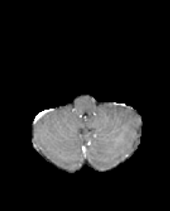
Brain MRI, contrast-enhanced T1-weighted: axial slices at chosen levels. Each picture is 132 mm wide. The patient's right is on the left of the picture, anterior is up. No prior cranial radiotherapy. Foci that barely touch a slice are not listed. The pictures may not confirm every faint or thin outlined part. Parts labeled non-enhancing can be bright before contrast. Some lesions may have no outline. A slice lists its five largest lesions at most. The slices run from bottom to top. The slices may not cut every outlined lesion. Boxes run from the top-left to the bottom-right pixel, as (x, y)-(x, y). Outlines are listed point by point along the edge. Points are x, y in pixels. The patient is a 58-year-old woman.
Slice 1: Metastasis in the left medial cerebellum, 3 mm, box (93, 134)-(96, 137).
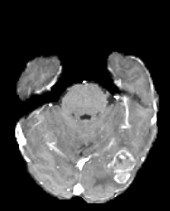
Slice 2: Metastasis near the tentorium on the left, 29 × 23 mm, box (106, 147)-(137, 184).
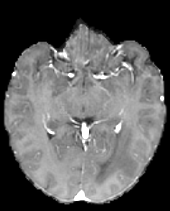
Slice 3: No metastasis is outlined at this level.
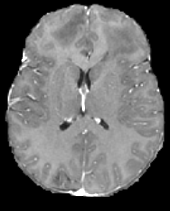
Slice 4: No lesion marked on this slice.
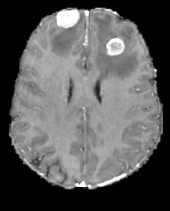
Slice 5: Enhancing metastasis in the right frontal lobe, 20 × 16 mm, box (56, 9)-(80, 29); metastasis in the left frontal lobe, 17 × 15 mm, box (106, 38)-(125, 56).
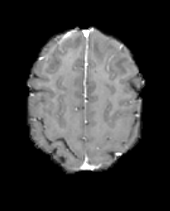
Slice 6: No metastasis recorded here.
Four metastases are outlined on this exam, with a total volume of 12 mL. The largest by volume lies near the tentorium on the left and measures 29 × 23 mm.